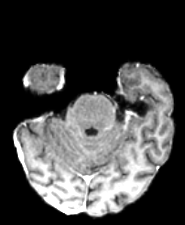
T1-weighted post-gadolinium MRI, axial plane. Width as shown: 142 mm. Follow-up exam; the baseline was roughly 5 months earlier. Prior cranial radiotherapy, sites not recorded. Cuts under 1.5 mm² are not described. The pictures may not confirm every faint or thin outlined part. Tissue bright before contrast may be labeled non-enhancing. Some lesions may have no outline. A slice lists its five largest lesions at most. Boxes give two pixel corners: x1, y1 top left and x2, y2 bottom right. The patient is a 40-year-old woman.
Findings: In the right cerebellar hemisphere there is a poorly enhancing lesion, 3 mm. Position: box x1=76 y1=138 x2=79 y2=141. A faint lesion, 5 mm, lies in the posterior fossa, near the midline. Position: box x1=79 y1=131 x2=82 y2=137. In the cerebellum near the midline there is a faint lesion, 3 mm. Location in the picture: box x1=79 y1=158 x2=82 y2=161. There is an enhancing nodule in the left posterior fossa, measuring 7 × 5 mm. Location in the picture: box x1=103 y1=126 x2=111 y2=131. There is a metastasis on the left, measuring 3 mm. In the picture: box x1=113 y1=109 x2=114 y2=113.
Impression: Multiple brain metastases.